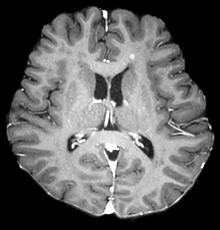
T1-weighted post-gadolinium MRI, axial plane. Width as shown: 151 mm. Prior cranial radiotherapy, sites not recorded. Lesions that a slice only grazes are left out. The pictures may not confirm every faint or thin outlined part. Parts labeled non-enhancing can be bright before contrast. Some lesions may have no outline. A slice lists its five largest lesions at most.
- A metastasis, 4 mm, lies in the left frontal lobe.